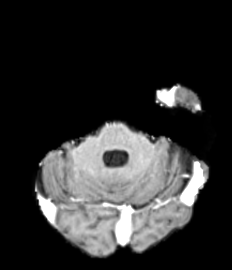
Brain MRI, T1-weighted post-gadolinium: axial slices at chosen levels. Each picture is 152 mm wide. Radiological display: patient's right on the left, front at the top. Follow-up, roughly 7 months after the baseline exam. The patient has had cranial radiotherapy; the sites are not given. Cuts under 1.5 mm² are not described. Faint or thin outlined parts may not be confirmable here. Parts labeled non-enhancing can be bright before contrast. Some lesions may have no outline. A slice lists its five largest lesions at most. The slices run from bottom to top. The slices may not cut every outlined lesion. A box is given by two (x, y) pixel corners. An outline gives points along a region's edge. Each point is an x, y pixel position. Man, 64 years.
Slice 1: No metastasis recorded here.
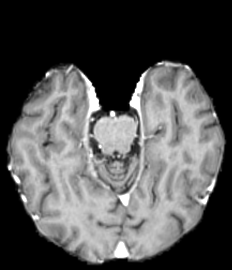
Slice 2: No metastasis is outlined at this level.
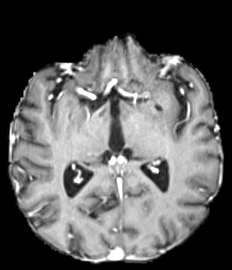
Slice 3: Enhancing lesion in the right parieto-occipital region, 6 × 4 mm, outline (67, 233) (71, 233) (74, 238) (68, 238) (66, 236).
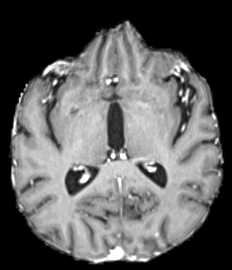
Slice 4: Enhancing metastasis in the left parieto-occipital region, 5 mm, box (154, 231)-(160, 238).
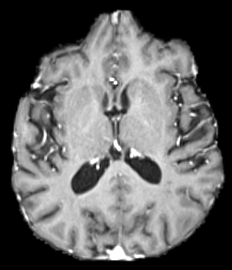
Slice 5: No metastasis is outlined at this level.
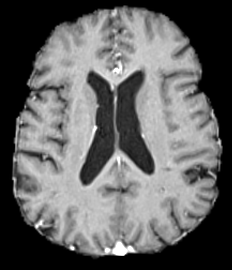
Slice 6: Metastasis in the right deep gray matter, 3 mm, box (96, 104)-(100, 108).
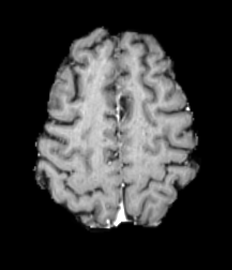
Slice 7: Lesion in the right frontal lobe, 3 mm, box (102, 76)-(105, 80).
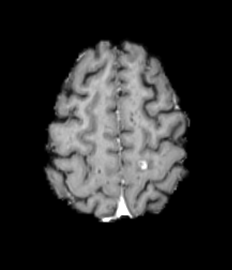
Slice 8: Enhancing lesion in the left frontoparietal region, 8 × 7 mm, outline (144, 159) (148, 162) (148, 169) (141, 170) (137, 162).
Number of metastases: five; total tumor volume 0.25 mL. The largest by volume lies in the left frontoparietal region and measures 8 × 7 mm.